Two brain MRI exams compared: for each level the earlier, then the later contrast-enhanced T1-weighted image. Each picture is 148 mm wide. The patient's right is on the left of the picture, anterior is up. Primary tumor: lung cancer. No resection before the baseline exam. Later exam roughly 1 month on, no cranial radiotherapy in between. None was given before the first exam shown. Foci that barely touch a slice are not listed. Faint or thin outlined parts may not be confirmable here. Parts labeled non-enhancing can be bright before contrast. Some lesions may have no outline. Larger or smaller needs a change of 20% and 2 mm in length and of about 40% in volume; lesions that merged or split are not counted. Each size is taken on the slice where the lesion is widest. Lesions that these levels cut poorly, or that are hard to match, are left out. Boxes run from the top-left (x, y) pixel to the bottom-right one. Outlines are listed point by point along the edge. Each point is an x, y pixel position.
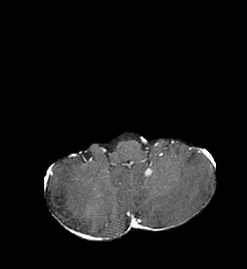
Level 1, earlier: lesion in the left cerebellar hemisphere, 7 mm, outline 147,168 152,169 153,174 150,177 146,178 145,177 145,170.
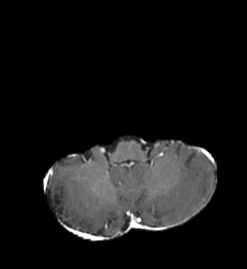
Level 1, later: the lesion in the left cerebellar hemisphere is no longer outlined (previously 7 mm).
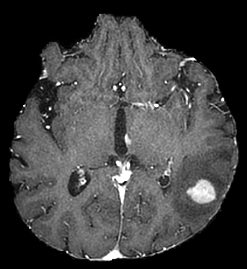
Level 2, earlier: lesion in the left temporoparietal region, 20 mm; lesion near the midline, 8 mm.
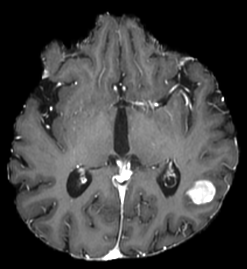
Level 2, later: the lesion in the left temporoparietal region measures about the same, 19 mm; the lesion near the midline is no longer outlined (previously 8 mm).
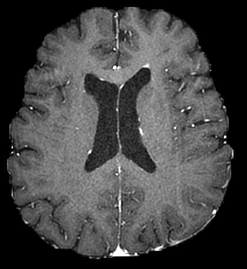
Level 3, earlier: lesion in the left fronto-insular region, 5 mm, box (142, 63) to (149, 68).
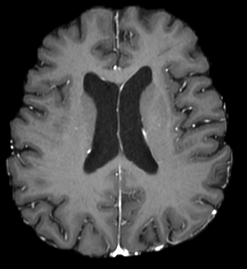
Level 3, later: the lesion in the left fronto-insular region is no longer outlined (previously 5 mm).
Findings: Among the lesions described: one stable and three no longer outlined.